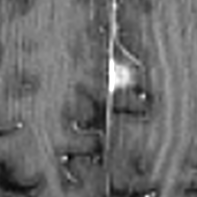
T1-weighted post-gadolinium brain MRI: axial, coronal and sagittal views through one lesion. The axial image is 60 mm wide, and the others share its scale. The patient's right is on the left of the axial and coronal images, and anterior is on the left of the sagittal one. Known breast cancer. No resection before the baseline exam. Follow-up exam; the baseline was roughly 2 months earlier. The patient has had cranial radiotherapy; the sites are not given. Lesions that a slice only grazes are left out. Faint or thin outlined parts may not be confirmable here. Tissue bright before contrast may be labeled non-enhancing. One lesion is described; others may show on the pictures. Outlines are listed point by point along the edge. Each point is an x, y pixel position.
Axial: 11 × 9 mm, outline (124, 59) (131, 61) (131, 66) (136, 68) (136, 76) (132, 79) (135, 83) (125, 90) (117, 89) (114, 94) (113, 60).
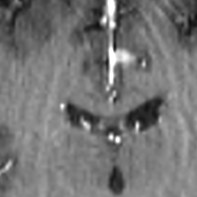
Coronal: 8 × 6 mm, outline (117, 47) (124, 47) (135, 54) (136, 65) (124, 68) (121, 64) (114, 63) (113, 53).
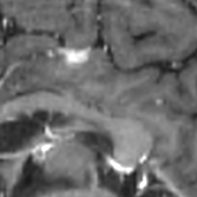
Sagittal: 12 × 7 mm, outline (55, 47) (75, 49) (89, 47) (94, 52) (82, 67) (69, 68) (63, 58) (54, 51).
{"lesion": "enhancing metastasis near the midline", "size": "11 × 9 mm axial, 6 mm high, 0.22 mL"}